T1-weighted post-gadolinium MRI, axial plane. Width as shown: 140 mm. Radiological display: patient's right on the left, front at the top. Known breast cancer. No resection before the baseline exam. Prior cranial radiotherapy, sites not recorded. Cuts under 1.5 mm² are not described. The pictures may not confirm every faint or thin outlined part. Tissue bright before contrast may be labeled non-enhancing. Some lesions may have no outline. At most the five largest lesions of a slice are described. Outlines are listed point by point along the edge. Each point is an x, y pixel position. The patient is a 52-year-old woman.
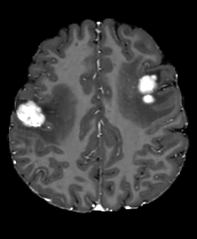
Two lesions are outlined on this slice. An enhancing metastasis in the right frontoparietal region measures 23 × 19 mm. Position: outline 29,100 36,102 45,114 46,120 41,127 26,127 17,117 17,107. In the left frontal lobe there is an enhancing mass, 22 × 16 mm. Location in the picture: outline 152,74 157,76 157,90 154,95 155,102 144,103 139,92 139,81 142,76 150,76.